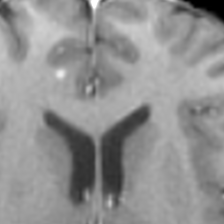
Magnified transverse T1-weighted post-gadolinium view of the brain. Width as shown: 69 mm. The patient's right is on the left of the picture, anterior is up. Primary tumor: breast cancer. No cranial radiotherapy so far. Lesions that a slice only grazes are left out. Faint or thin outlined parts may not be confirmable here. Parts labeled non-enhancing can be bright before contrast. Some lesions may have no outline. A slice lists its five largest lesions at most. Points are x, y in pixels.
- There is a metastasis in the right frontal lobe, measuring 4 mm. Position: (59, 73).